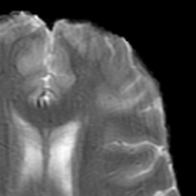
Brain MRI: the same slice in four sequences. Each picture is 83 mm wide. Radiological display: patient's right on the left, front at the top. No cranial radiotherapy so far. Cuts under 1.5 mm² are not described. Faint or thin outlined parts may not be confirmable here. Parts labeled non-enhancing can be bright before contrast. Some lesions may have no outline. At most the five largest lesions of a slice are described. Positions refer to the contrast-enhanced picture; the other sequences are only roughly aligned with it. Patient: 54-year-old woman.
T2-weighted image.
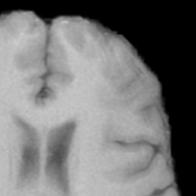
Unenhanced T1-weighted image.
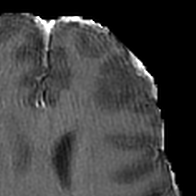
Post-contrast T1-weighted image.
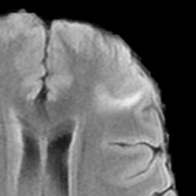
T2 FLAIR image.
Findings: Over the left frontal region there is a plaque-like enhancing deposit, 53 mm from end to end in two parts. Edema of 25 × 20 mm is outlined next to it on this slice. There is a thin, surface-based enhancing metastasis over the left frontal region, measuring 9 × 1 mm. A thin, surface-based enhancing metastasis, 11 mm long and up to 3 mm thick in the part shown, lies over the left cerebral hemisphere.
Impression: Multiple brain metastases.